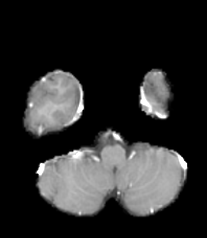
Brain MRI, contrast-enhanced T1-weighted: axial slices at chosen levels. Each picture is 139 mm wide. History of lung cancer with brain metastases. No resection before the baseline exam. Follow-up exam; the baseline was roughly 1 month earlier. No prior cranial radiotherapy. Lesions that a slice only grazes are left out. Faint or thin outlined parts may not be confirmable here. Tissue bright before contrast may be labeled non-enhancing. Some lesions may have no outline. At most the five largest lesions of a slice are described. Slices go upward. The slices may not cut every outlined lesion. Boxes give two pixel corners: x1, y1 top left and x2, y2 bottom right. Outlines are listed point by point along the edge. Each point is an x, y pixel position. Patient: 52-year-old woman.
Slice 1: Enhancing metastasis in the left temporal region, 4 mm, (154, 74).
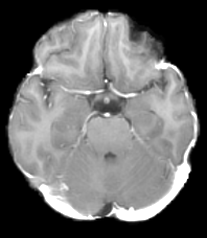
Slice 2: No lesion marked on this slice.
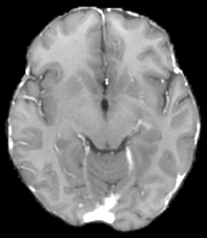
Slice 3: Faint lesion near the tentorium on the right, 4 mm, (80, 205).
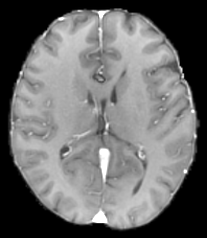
Slice 4: Lesion in the right temporoparietal region, 3 mm, (41, 161).
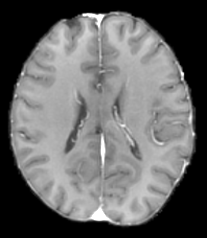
Slice 5: No metastasis recorded here.
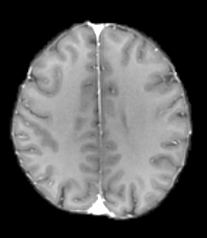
Slice 6: No metastasis is outlined at this level.
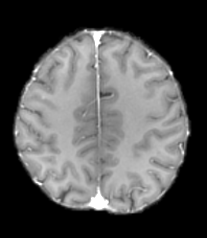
Slice 7: Poorly enhancing lesion in the right frontal lobe, 4 mm, (42, 97).
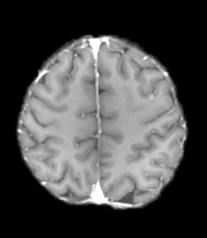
Slice 8: Poorly enhancing lesion in the left frontal lobe, 5 mm, (151, 97).
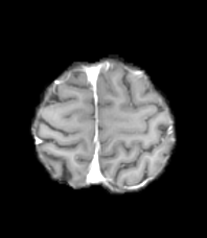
Slice 9: No metastasis is outlined at this level.
The exam shows five outlined metastases, 0.13 mL in all. The largest by volume, 5 mm, is in the left frontal lobe.